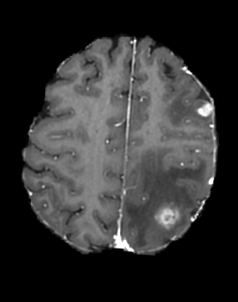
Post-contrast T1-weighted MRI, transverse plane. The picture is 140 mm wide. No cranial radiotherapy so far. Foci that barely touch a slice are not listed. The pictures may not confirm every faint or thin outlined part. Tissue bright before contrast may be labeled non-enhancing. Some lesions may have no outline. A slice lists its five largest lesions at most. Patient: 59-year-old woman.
{"lesions on this slice": 2, "lesion 1": "enhancing lesion in the left parietal lobe, 15 × 14 mm", "lesion 2": "enhancing nodule in the left frontal lobe, 10 × 9 mm"}